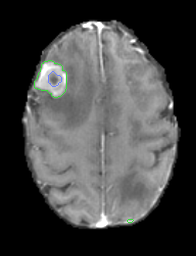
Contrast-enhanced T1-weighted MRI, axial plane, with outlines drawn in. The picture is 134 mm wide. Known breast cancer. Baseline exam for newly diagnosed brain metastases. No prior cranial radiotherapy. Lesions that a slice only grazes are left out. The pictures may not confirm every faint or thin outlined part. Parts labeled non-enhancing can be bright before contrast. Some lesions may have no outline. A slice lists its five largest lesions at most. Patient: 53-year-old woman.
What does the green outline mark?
A metastasis in the right frontal lobe measures 26 × 24 mm. A non-enhancing core lies within it. An enhancing mass, 4 mm, lies in the left parieto-occipital region.
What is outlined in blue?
The non-enhancing core, 10 × 9 mm.